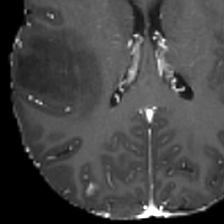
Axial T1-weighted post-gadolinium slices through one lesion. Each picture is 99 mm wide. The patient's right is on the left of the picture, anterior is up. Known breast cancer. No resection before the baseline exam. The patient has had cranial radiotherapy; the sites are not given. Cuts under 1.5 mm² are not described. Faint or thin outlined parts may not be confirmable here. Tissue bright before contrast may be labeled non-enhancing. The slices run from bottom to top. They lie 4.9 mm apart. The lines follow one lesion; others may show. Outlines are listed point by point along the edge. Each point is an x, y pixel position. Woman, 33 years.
Slice 1: the lesion has no outline here.
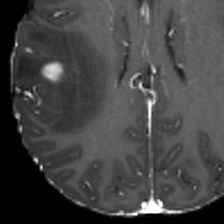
Slice 2: 12 × 10 mm, outline 50,61 59,61 65,67 63,78 54,84 39,75 44,64.
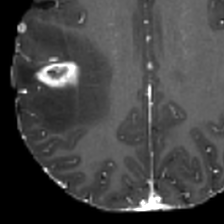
Slice 3: 21 × 16 mm, with a non-enhancing core, outline 39,57 45,61 58,57 61,61 75,62 79,67 79,81 63,89 45,87 36,77.
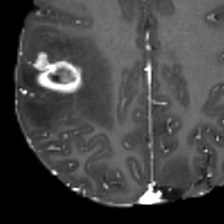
Slice 4: 25 × 19 mm, with a non-enhancing core, outline 38,52 47,52 51,60 68,60 80,66 84,83 79,91 58,93 40,87 33,66.
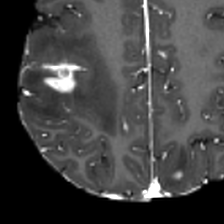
Slice 5: 20 × 15 mm, outline 42,60 68,60 84,70 76,74 76,88 72,93 58,93 44,86 42,78 54,77 55,74 40,71 38,66.
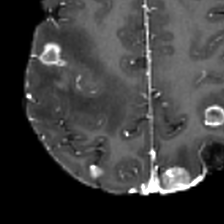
Slice 6: 21 × 12 mm in two parts, with a non-enhancing core, parts at outline 48,41 55,41 63,48 63,52 60,54 60,58 67,61 68,65 60,70 51,66 44,66 38,60 43,45 and outline 59,82 63,82 63,86 62,87 59,87 58,86 58,83.
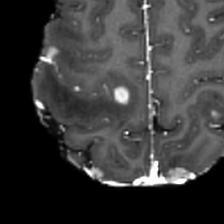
Slice 7: 9 × 6 mm, outline 51,45 58,47 58,55 55,57 53,63 47,63 44,61 44,52.
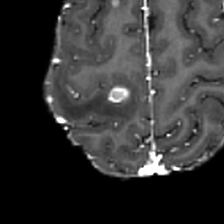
Slice 8: the lesion has no outline here.
- There is an enhancing metastasis in the right frontoparietal region.
- It measures 25 × 19 mm in the axial plane and 29 mm in total height, with a volume of 4.5 mL.
- About 12% of the lesion does not enhance.